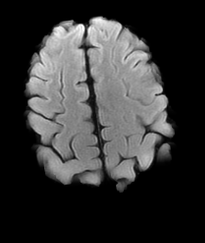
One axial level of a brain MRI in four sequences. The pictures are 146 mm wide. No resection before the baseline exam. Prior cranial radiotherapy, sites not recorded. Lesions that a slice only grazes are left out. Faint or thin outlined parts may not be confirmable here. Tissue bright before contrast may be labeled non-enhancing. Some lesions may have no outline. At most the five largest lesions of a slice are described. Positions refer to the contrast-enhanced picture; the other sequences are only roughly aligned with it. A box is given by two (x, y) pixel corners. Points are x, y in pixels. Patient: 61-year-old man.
FLAIR image.
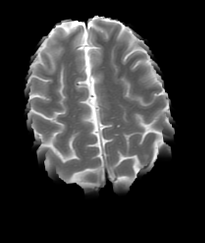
T2-weighted image.
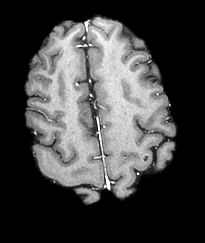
Contrast-enhanced T1-weighted image.
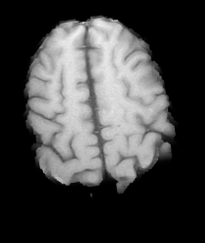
Pre-contrast T1-weighted image.
A resection cavity of 5 mm lies in the left frontoparietal region. Position: box (144, 156)-(149, 161). There is enhancing tissue at the cavity margin in the left frontoparietal region, measuring 8 × 6 mm in two parts. Its enhancement is faint at this level. Location in the picture: parts at box (141, 159)-(146, 164) and (146, 154).